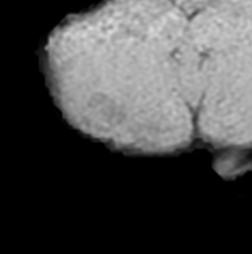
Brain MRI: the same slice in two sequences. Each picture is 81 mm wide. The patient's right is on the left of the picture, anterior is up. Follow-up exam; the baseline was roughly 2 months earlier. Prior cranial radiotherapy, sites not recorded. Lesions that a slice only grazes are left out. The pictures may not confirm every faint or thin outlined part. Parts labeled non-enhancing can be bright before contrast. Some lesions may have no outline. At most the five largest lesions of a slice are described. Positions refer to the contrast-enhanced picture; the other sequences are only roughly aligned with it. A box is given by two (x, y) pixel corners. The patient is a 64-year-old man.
Unenhanced T1-weighted image.
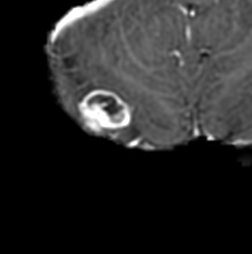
T1-weighted post-gadolinium image.
A metastatic lesion, 18 × 15 mm, lies in the right cerebellar hemisphere. It has a non-enhancing center. Location in the picture: box (78, 88)-(134, 133).